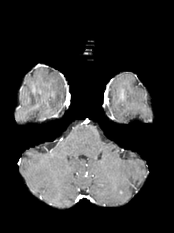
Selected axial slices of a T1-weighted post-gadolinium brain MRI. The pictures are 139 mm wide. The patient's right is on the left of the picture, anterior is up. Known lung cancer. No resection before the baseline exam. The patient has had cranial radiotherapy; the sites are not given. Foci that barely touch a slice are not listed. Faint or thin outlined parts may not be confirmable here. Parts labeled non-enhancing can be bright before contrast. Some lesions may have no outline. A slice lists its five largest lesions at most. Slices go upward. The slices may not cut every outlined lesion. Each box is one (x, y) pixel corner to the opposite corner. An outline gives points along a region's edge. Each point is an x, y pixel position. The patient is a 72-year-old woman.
Slice 1: Lesion in the left cerebellar hemisphere, 5 mm, box (119, 189) to (124, 195).
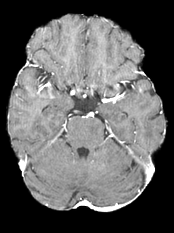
Slice 2: No metastasis is outlined at this level.
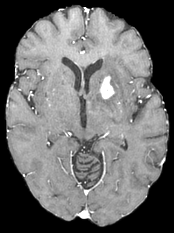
Slice 3: Metastasis in the left deep gray matter, 21 × 14 mm, box (100, 75) to (116, 100).
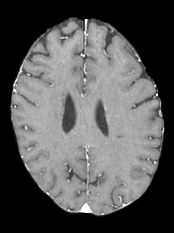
Slice 4: No lesion marked on this slice.
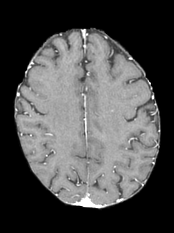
Slice 5: Faint lesion in the left frontoparietal region, 3 mm, box (110, 110) to (114, 112).
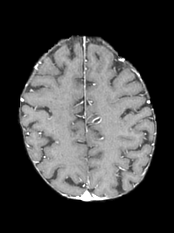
Slice 6: No lesion marked on this slice.
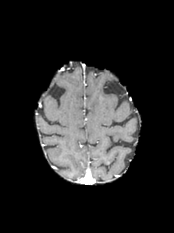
Slice 7: Lesion in the left parietal lobe, 3 mm, box (106, 161) to (110, 165).
Findings: Four metastases are outlined on this exam, with a total volume of 1.2 mL. The largest by volume, 21 × 14 mm, is in the left deep gray matter. Three lie above the tentorium and one below it.
Impression: Multiple brain metastases.